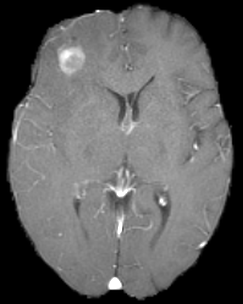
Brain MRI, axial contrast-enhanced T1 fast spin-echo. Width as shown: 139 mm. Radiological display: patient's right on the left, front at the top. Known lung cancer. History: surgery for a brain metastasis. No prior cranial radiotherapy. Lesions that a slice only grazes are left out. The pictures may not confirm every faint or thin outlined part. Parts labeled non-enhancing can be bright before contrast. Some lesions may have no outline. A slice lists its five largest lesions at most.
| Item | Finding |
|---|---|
| Cavity | in the right frontal lobe, 23 × 18 mm |